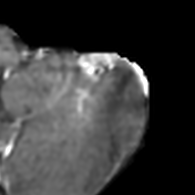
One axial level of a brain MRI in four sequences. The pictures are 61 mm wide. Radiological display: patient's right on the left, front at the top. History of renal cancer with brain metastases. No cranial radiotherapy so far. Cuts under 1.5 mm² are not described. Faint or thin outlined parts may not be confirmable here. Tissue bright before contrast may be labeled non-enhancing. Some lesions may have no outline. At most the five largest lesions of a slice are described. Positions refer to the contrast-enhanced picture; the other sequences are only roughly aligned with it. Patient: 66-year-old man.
Contrast-enhanced T1-weighted image.
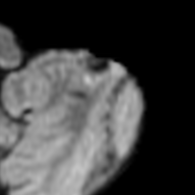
T2 FLAIR image.
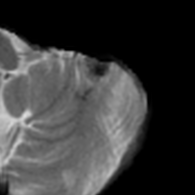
T2-weighted image.
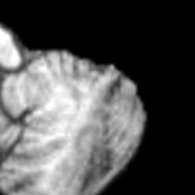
Unenhanced T1-weighted image.
A metastatic lesion in the left cerebellar hemisphere measures 13 × 7 mm. Edema of 4 mm is outlined next to it on this slice.